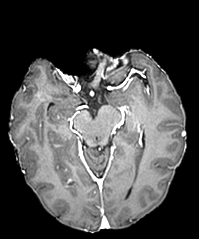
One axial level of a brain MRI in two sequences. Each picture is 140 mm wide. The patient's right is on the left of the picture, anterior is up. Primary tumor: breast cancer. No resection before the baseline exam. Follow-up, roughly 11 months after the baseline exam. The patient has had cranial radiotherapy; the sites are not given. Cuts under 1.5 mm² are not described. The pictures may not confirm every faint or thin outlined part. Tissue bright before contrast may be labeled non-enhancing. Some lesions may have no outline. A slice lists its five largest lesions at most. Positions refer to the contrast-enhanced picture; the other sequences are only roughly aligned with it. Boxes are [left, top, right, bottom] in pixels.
Post-contrast T1-weighted image.
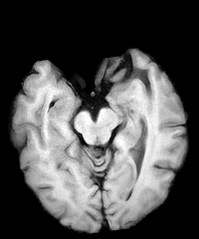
Unenhanced T1-weighted image.
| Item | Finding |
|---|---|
| Lesion 1 | enhancing lesion in the right temporo-occipital region, 4 mm; box [67, 178, 72, 183] |